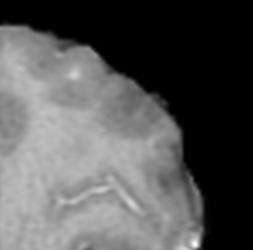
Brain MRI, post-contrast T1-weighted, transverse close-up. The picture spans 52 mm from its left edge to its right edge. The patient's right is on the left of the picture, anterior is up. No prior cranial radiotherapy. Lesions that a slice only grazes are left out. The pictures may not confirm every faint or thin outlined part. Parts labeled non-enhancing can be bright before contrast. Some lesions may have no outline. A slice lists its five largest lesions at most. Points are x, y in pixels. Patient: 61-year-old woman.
An enhancing nodule in the left frontal lobe measures 3 mm. Position: (72, 76).